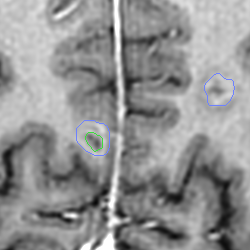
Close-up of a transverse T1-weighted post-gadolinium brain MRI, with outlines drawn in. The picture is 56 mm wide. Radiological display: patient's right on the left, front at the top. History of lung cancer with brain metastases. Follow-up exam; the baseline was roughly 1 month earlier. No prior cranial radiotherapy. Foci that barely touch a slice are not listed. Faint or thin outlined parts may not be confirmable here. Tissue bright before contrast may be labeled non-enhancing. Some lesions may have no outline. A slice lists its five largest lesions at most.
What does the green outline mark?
The non-enhancing core, 4 mm.
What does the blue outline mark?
A metastasis, 9 × 7 mm, lies in the right parietal lobe. A non-enhancing core lies within it. In the left parietal lobe there is a lesion, 8 × 7 mm. Its enhancement is faint at this level.